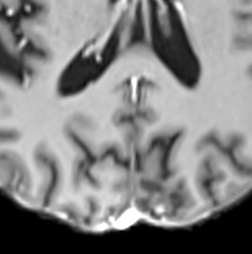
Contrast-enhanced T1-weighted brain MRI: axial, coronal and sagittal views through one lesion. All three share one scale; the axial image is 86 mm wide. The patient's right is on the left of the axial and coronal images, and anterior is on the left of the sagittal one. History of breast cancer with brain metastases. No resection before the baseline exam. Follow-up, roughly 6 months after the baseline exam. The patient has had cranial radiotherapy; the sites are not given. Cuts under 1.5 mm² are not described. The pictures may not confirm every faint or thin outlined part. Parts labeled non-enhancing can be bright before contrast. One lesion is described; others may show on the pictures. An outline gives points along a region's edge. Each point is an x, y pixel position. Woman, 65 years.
Axial: 5 × 4 mm, outline 156,203 166,205 167,211 165,215 159,216 154,211 154,204.
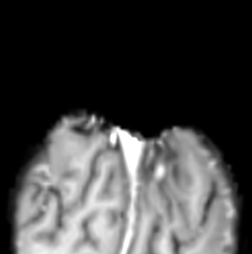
Coronal: 8 × 5 mm, outline 157,162 166,164 167,174 155,183 154,171.
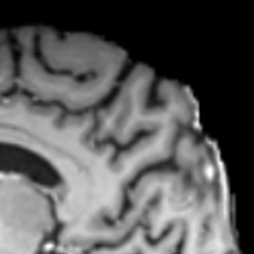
Sagittal: 6 × 5 mm, outline 206,162 211,162 216,169 213,179 206,179 203,175 203,166.
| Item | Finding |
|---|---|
| Lesion | enhancing lesion in the left parieto-occipital region |
| Size | 5 × 4 mm axial, 7 mm high, 0.06 mL |